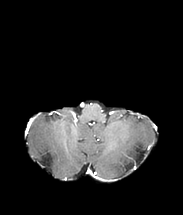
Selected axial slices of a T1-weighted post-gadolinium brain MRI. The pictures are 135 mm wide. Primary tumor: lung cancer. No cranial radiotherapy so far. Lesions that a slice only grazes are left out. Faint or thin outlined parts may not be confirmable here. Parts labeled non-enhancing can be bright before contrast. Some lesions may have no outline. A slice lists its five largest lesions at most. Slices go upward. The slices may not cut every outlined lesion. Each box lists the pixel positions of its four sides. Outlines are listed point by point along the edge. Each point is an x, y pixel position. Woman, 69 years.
Slice 1: No metastasis recorded here.
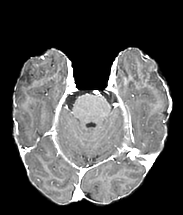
Slice 2: No metastasis recorded here.
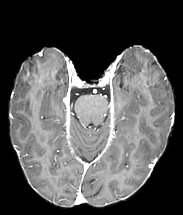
Slice 3: Thin, surface-based enhancing metastasis over the posterior fossa, near the midline, 12 mm long and up to 4 mm thick.
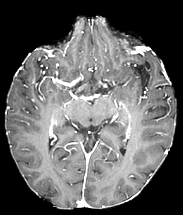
Slice 4: Enhancing metastasis in the right temporal lobe, 3 mm.
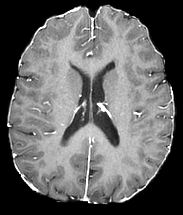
Slice 5: Enhancing metastasis in the right frontal lobe, 6 × 3 mm.
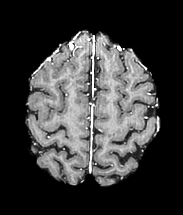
Slice 6: No metastasis recorded here.
Number of metastases: three; total tumor volume 0.17 mL. The largest by volume, 12 × 8 mm, is over the posterior fossa, near the midline.